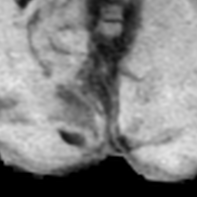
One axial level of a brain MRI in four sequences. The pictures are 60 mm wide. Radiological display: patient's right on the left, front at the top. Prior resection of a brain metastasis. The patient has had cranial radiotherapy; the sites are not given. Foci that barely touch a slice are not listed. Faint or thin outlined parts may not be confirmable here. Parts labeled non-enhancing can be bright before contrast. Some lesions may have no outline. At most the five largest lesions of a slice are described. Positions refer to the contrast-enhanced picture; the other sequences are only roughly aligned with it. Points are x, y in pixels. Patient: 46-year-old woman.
Pre-contrast T1-weighted image.
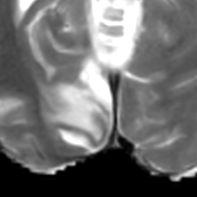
T2-weighted image.
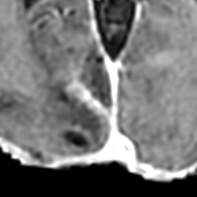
Contrast-enhanced T1-weighted image.
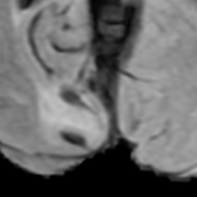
T2 FLAIR image.
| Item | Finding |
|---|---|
| Cavity | in the right parieto-occipital region, 15 × 9 mm, edema 26 × 15 mm; (92, 75) |
| Lesion 1 | enhancing tissue at the cavity margin in the right parieto-occipital region, 16 mm long and up to 5 mm thick, within the edema around the cavity; (79, 90) |